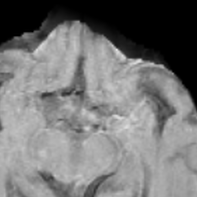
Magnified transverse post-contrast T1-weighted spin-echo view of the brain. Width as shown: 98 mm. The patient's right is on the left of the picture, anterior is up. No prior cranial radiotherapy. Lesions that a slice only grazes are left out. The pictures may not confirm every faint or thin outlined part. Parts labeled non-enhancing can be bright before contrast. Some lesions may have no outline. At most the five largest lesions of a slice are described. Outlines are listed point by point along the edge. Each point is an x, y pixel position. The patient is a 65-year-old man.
Findings: In the left cerebral hemisphere there is a faint lesion, 9 × 5 mm. Position: outline 88,115 98,115 102,119 102,126 90,123.
Impression: Lesion in the left cerebral hemisphere.